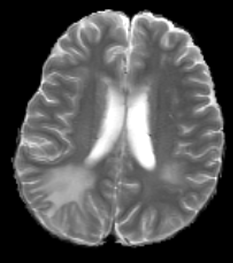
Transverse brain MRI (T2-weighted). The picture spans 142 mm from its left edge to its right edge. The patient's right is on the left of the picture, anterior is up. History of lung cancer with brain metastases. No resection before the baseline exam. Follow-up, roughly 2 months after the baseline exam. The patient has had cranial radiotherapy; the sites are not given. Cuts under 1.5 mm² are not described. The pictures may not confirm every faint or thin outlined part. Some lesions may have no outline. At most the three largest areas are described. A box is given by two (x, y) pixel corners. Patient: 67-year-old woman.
{"edema 1": "49 × 42 mm in the right parieto-occipital region; box (28, 166)-(96, 239)", "edema 2": "17 × 13 mm; box (159, 164)-(184, 185)", "edema 3": "4 mm; box (80, 69)-(86, 75)"}